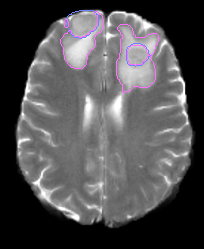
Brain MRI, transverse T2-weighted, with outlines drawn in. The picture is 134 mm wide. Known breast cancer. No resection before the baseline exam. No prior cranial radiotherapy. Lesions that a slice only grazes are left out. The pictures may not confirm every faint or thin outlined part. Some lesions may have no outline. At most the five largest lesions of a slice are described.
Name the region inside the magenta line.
T2-bright signal (edema), covering 11.0 cm² of this slice.
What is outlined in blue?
In the right frontal lobe there is a metastasis, 22 × 18 mm. A metastasis in the left frontal lobe measures 16 × 15 mm.